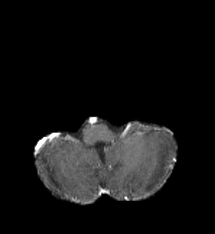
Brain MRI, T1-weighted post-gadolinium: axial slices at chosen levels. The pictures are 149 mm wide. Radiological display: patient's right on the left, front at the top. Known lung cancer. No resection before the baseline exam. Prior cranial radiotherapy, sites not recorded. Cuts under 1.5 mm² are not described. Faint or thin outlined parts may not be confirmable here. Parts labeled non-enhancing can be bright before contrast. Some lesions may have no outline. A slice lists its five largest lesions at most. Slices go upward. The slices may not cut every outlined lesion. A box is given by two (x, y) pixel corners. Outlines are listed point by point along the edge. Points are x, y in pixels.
Slice 1: No metastasis is outlined at this level.
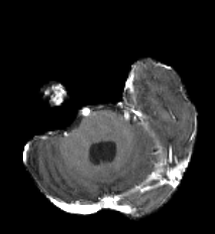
Slice 2: Enhancing metastasis in the left posterior fossa, 6 × 5 mm, outline (125, 111) (128, 111) (128, 113) (130, 114) (130, 118) (128, 120) (125, 120) (124, 118).
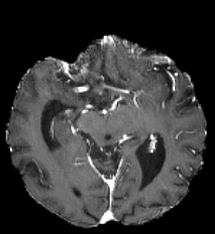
Slice 3: Sheet-like enhancing lesion over the left frontal region, 8 × 6 mm, outline (108, 36) (113, 37) (115, 46) (113, 44) (110, 45) (108, 43) (104, 42) (105, 39) (108, 38).
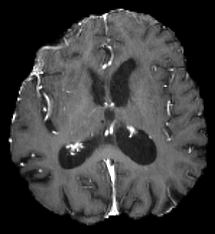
Slice 4: No metastasis is outlined at this level.
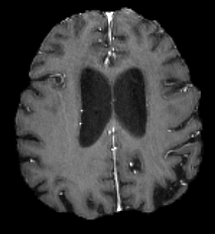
Slice 5: No metastasis recorded here.
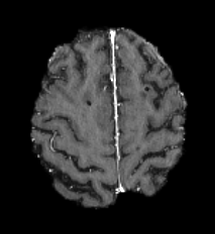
Slice 6: No metastasis is outlined at this level.
Findings: Number of metastases: two; total tumor volume 0.18 mL. The largest by volume, 10 × 7 mm, is in the left frontal lobe. Supratentorial: one; infratentorial: one.
Impression: Multiple brain metastases.